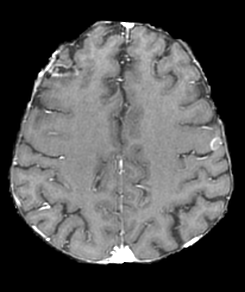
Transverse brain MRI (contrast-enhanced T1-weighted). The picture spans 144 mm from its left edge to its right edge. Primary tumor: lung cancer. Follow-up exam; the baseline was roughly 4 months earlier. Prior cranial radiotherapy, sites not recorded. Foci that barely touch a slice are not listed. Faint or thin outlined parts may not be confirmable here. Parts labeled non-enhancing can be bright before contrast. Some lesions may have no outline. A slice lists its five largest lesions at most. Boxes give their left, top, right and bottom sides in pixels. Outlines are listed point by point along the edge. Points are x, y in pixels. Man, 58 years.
There is a surgical cavity in the right frontal lobe, 11 × 6 mm on this slice. Position: box left=52, top=65, right=71, bottom=74. Enhancing tissue at the cavity margin in the right frontal lobe measures 18 × 9 mm in three parts. Position: parts at outline (53, 65) (54, 68) (53, 69) (53, 71) (54, 72) (58, 72) (60, 74) (63, 74) (66, 72) (71, 71) (71, 76) (69, 76) (68, 77) (52, 77) (49, 73) (49, 70) and box left=56, top=63, right=71, bottom=69 and box left=75, top=71, right=80, bottom=76. In the left frontoparietal region there is an enhancing lesion, 9 × 7 mm. Position: box left=209, top=137, right=221, bottom=151.